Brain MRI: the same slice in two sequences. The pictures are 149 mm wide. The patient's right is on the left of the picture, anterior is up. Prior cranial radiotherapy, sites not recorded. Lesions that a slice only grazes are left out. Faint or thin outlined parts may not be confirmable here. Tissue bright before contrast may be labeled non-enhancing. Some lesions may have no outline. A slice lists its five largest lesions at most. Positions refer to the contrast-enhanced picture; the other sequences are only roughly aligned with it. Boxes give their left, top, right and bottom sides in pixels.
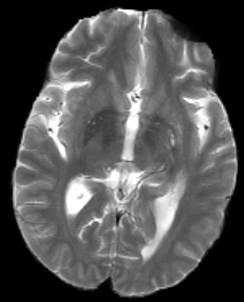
T2-weighted image.
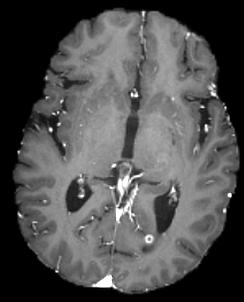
Post-contrast T1-weighted image.
Findings: An enhancing nodule in the left occipital lobe measures 7 × 7 mm. Its center does not enhance. In the picture: box left=144, top=234, right=154, bottom=245.
Impression: Metastasis in the left occipital lobe.